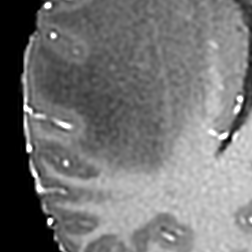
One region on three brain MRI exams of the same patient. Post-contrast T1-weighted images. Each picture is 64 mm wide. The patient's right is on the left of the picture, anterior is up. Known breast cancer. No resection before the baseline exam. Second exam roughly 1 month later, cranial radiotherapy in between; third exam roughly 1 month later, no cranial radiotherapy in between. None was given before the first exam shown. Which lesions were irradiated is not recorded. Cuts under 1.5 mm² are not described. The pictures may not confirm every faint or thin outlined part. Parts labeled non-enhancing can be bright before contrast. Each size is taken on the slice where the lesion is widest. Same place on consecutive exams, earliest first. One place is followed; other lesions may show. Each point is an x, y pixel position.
First exam: no lesion outlined at this place.
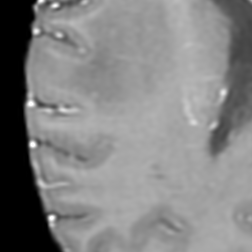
Second exam: no lesion outlined at this place.
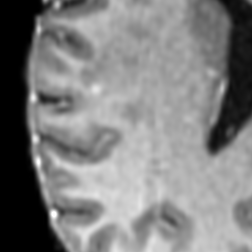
Third exam: 4 mm, 0.03 mL, faint, (97, 86).
The images follow a metastasis in the right frontoparietal region. On the second exam, it has no outline yet. On the third exam, it has newly appeared (4 mm).